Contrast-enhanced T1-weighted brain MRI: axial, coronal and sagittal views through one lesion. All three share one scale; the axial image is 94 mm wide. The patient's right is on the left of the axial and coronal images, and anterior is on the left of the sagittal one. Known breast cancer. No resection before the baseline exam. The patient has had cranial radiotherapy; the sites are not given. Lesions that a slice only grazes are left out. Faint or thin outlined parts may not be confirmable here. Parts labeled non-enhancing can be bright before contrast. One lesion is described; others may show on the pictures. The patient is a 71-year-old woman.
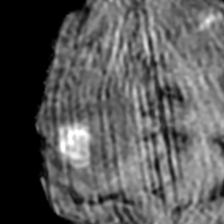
Axial: 21 × 18 mm.
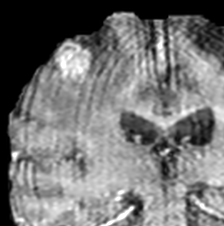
Coronal: 18 × 16 mm.
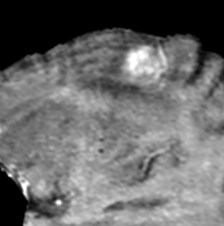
Sagittal: 20 × 16 mm.
{"lesion": "enhancing mass in the right frontal lobe", "size": "21 × 18 mm axial, 18 mm high, 2.7 mL"}